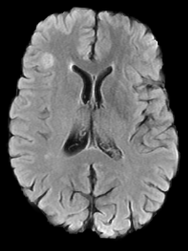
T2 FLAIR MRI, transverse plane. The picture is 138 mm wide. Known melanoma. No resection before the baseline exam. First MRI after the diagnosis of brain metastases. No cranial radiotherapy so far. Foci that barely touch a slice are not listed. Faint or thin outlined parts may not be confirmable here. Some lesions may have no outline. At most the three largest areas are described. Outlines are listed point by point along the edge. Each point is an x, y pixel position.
A lesion of 7 × 2 mm in the right frontal lobe has surrounding bright signal, in keeping with edema, over 13 × 12 mm. Extent of the bright signal: outline 44,53 51,53 56,57 55,65 49,69 43,68 42,65 40,64 40,58.